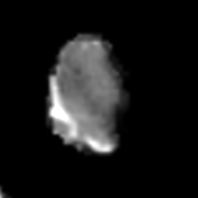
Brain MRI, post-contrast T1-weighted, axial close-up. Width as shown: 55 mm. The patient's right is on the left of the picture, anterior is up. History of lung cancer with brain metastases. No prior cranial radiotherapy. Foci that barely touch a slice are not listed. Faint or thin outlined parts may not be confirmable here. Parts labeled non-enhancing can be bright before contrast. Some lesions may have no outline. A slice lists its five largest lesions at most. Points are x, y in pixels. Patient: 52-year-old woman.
- In the left temporal region there is a faint lesion, 4 mm. Position: (83, 46).